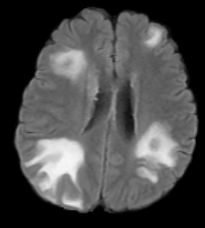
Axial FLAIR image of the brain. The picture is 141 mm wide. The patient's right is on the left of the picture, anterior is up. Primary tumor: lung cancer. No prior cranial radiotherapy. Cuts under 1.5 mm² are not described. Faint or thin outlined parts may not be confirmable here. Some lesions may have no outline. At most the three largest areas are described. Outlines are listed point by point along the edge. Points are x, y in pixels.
Findings: Bright signal of 44 × 41 mm, in keeping with edema, lies around a 16 × 13 mm lesion in the right parieto-occipital region. Extent of the bright signal: outline 58,137 66,137 81,143 84,147 84,164 78,171 79,188 71,183 67,176 65,176 59,184 58,197 56,200 51,200 42,193 49,184 47,177 43,173 36,173 38,166 26,167 24,164 35,155 35,145 38,140 57,139. Bright signal of 42 × 30 mm, in keeping with edema, lies around a 10 × 9 mm lesion in the left frontoparietal region. Extent of the bright signal: outline 155,122 167,127 171,138 178,145 176,165 172,169 163,166 158,170 158,180 154,183 143,179 137,173 137,169 145,164 135,156 135,147 137,140 147,127, with a gap at outline 151,135 156,135 159,137 159,145 157,147 147,146 147,138. A lesion of 10 × 8 mm in the right frontal lobe has surrounding bright signal, in keeping with edema, over 26 × 22 mm. Extent of the bright signal: outline 66,49 79,49 84,52 87,59 84,74 76,81 67,76 55,74 52,69 51,55, with a gap at outline 68,54 76,56 76,62 74,65 64,65 64,58.
Impression: Perilesional edema.